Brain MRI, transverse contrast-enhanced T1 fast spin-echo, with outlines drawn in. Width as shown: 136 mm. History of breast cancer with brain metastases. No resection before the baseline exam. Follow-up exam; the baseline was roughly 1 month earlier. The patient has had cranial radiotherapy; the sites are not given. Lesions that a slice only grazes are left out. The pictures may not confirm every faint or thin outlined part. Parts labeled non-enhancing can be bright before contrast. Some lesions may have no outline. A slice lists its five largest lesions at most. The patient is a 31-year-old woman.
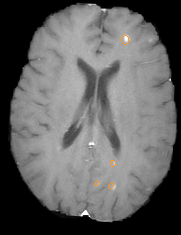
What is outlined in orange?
In the paramedian parieto-occipital region there is a lesion, 3 mm. It is faint on this slice. In the left parieto-occipital region there is a poorly enhancing lesion, 5 mm. A poorly enhancing lesion, 4 mm, lies in the left parietal lobe. In the left frontal lobe there is an enhancing metastasis, 7 × 5 mm.